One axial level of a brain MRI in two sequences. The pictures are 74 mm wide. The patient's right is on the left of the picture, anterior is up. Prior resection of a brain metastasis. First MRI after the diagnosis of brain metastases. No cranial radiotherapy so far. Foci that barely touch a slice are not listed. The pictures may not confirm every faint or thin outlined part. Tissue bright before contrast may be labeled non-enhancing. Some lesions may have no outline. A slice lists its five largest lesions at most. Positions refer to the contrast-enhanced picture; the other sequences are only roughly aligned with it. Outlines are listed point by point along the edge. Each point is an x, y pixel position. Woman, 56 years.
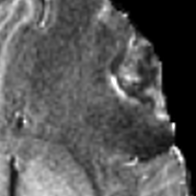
Post-contrast T1-weighted image.
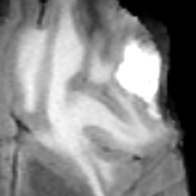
FLAIR image.
A resection cavity of 26 × 20 mm lies in the left frontal lobe. T2/FLAIR-bright signal of 76 × 51 mm, edema or treatment change, borders it. Position: outline 133,40 162,55 162,89 154,107 131,102 111,73 113,56. Enhancing tissue at the cavity margin, 15 mm long and up to 3 mm thick, lies in the left fronto-insular region. It lies within the bright signal around the cavity. In the picture: outline 106,74 112,74 117,79 119,87 126,93 126,100 130,103 130,107 126,107 125,103 119,102 115,91 108,89 107,85 111,81 106,79.